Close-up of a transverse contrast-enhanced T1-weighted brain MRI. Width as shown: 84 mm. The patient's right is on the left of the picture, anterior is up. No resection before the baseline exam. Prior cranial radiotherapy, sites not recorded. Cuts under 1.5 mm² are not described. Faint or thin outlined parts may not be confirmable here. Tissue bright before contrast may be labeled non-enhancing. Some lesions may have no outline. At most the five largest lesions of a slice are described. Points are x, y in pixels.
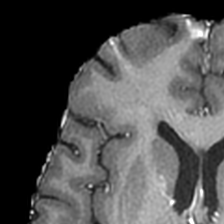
An enhancing metastasis in the right frontal lobe measures 5 × 3 mm. In the picture: (111, 42). A metastasis, 9 × 6 mm, lies in the right frontal lobe. In the picture: (196, 30).